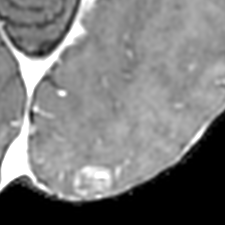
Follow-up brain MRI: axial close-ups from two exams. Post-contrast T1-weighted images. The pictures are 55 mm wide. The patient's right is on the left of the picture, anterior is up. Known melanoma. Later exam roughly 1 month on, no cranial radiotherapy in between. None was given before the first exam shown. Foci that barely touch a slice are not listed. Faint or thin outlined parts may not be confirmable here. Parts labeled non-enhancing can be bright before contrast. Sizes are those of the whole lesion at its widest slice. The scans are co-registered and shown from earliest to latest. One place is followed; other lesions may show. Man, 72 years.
First exam: 13 × 9 mm, 0.39 mL.
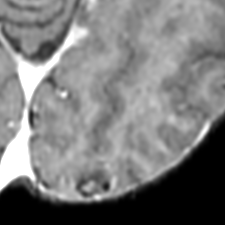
Second exam: 12 × 8 mm, 0.61 mL.
Target: a lesion in the left occipital lobe. On the second exam, it measures 12 mm against 13 mm before (volume 0.39 to 0.61 mL).